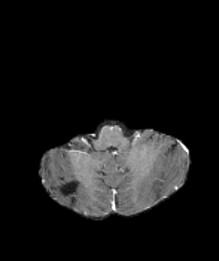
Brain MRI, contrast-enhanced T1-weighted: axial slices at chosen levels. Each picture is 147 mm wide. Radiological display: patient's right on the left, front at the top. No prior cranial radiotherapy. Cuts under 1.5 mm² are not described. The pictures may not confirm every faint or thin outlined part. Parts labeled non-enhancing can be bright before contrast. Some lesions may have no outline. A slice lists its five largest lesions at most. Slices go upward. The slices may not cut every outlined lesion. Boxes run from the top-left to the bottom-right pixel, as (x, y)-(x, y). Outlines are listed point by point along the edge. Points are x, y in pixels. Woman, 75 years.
Slice 1: No lesion marked on this slice.
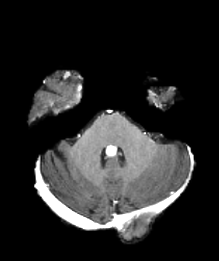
Slice 2: Enhancing lesion near the midline, 10 × 9 mm, box (106, 145)-(118, 158).
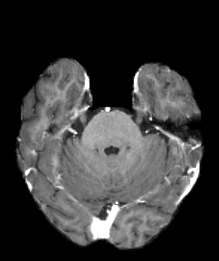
Slice 3: No lesion marked on this slice.
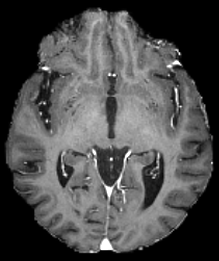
Slice 4: Faint lesion in the right temporal lobe, 7 × 4 mm, outline (36, 92) (38, 92) (39, 95) (37, 97) (36, 97) (33, 101) (31, 101) (30, 98) (31, 97) (33, 97) (34, 96) (34, 93).
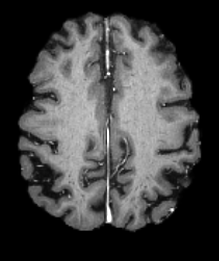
Slice 5: No metastasis recorded here.
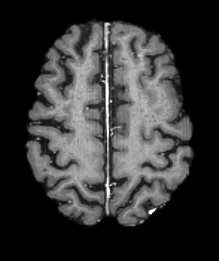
Slice 6: No metastasis recorded here.
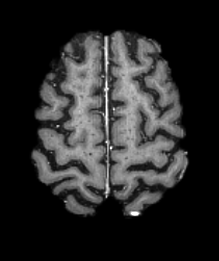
Slice 7: No metastasis is outlined at this level.
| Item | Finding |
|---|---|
| Metastases on these slices | 2 |
| Largest by volume | 10 × 9 mm near the midline |